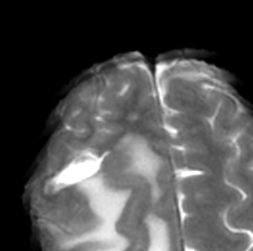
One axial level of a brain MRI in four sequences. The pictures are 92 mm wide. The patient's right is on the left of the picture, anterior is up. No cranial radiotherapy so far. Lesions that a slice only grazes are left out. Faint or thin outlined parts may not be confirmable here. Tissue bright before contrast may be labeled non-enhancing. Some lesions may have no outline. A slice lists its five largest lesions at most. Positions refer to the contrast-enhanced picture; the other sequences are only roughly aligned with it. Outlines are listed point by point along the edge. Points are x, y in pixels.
T2-weighted image.
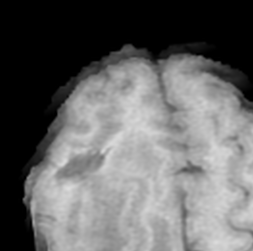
Unenhanced T1-weighted image.
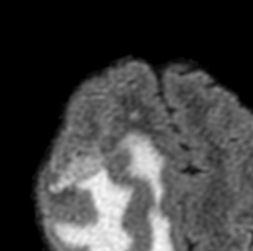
T2 FLAIR image.
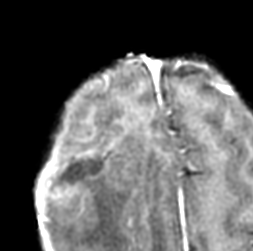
Contrast-enhanced T1-weighted image.
Findings: There is a surgical cavity in the right frontal lobe, 24 × 10 mm on this slice. T2/FLAIR-bright signal of 34 × 31 mm, edema or treatment change, borders it. Position: outline 109,150 111,155 89,180 63,191 58,188 55,178 72,157 96,153 104,155. There is enhancing tissue at the cavity margin in the right frontal lobe, measuring 9 × 6 mm. The bright signal around the cavity reaches it. Position: outline 70,186 75,186 77,188 75,195 65,196 61,201 61,205 58,206 52,194 57,188 60,188 63,191. In the right frontal lobe there is enhancement along the surgical cavity, 6 × 3 mm. Position: outline 90,148 95,148 96,153 91,156 80,156 79,154 81,152 88,150.
Impression: Enhancing tissue at the cavity margin in the right frontal lobe.